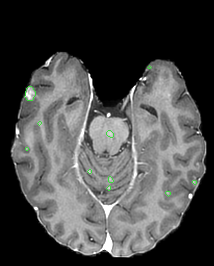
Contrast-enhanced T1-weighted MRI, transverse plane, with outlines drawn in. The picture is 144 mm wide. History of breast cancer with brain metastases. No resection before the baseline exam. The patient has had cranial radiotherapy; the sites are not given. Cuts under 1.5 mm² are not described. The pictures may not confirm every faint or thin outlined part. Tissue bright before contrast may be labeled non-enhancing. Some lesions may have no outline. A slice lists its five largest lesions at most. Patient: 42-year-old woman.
Green: tumor.
Findings: An enhancing metastasis in the right temporal lobe measures 9 × 8 mm. There is a faint lesion in the brainstem, measuring 5 × 4 mm. A metastasis, 3 mm, lies in the cerebellum near the midline. In the cerebellum near the midline there is a metastasis, 4 mm. There is an enhancing nodule in the left temporal lobe, measuring 3 mm.